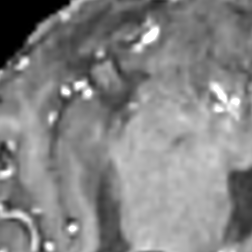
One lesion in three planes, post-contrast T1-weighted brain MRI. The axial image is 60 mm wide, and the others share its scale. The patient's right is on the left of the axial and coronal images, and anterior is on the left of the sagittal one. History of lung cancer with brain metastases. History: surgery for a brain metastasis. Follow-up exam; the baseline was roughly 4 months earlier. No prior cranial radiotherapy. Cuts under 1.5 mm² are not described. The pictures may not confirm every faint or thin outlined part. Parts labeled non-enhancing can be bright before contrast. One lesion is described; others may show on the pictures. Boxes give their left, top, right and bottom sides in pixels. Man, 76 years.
Axial: 8 × 6 mm, faint, box left=91, top=61, right=121, bottom=91.
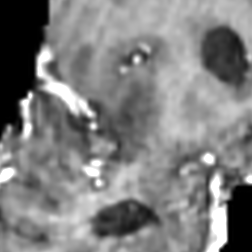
Coronal: 7 × 5 mm, box left=89, top=132, right=118, bottom=156.
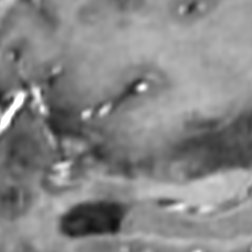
Sagittal: 7 × 5 mm, faint, box left=61, top=138, right=91, bottom=156.
{"lesion": "enhancing tissue at the cavity margin in the right cerebral hemisphere", "size": "8 mm in the axial plane and 12 mm in height, 0.14 mL"}